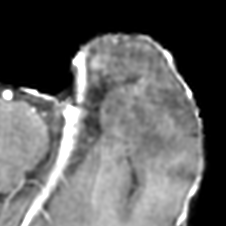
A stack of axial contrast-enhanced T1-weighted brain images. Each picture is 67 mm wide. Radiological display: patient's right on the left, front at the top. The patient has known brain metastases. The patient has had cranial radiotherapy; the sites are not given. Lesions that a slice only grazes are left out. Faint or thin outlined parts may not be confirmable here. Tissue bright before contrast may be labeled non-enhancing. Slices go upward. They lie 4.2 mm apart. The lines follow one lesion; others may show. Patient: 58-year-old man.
Slice 1: the lesion has no outline here.
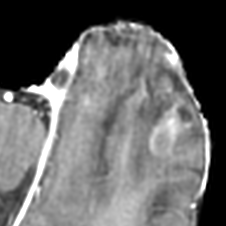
Slice 2: 31 × 13 mm in two parts, with a non-enhancing core.
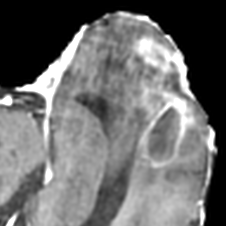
Slice 3: 40 mm long and up to 12 mm thick, with a non-enhancing core.
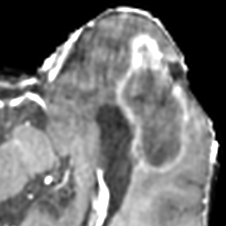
Slice 4: 42 × 21 mm, with a non-enhancing core.
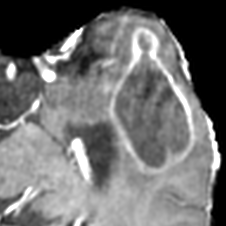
Slice 5: 45 × 26 mm, with a non-enhancing core.
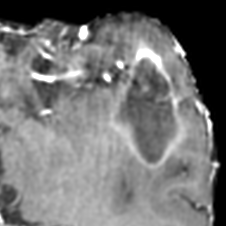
Slice 6: 40 × 22 mm, with a non-enhancing core.
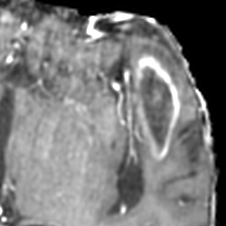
Slice 7: 32 × 15 mm, with a non-enhancing core.
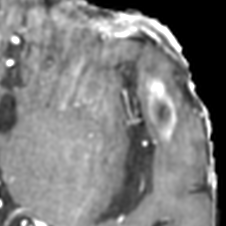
Slice 8: 22 × 11 mm.
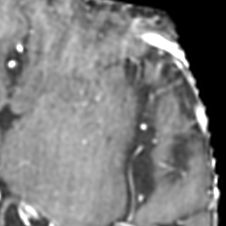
Slice 9: the lesion has no outline here.
There is enhancement along the surgical cavity in the left temporal lobe. It extends over 45 mm in the axial plane and 32 mm in height; volume 12 mL. About 47% of the lesion does not enhance.